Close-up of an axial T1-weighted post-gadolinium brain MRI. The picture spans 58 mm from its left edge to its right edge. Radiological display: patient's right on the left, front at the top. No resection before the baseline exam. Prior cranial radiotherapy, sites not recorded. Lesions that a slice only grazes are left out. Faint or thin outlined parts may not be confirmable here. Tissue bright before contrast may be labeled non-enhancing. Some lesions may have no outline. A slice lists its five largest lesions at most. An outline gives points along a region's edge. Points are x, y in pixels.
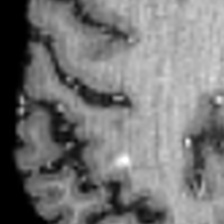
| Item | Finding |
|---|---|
| Lesion 1 | enhancing lesion in the right parietal lobe, 6 × 5 mm; outline 122,150 129,152 132,163 129,167 116,169 112,160 |